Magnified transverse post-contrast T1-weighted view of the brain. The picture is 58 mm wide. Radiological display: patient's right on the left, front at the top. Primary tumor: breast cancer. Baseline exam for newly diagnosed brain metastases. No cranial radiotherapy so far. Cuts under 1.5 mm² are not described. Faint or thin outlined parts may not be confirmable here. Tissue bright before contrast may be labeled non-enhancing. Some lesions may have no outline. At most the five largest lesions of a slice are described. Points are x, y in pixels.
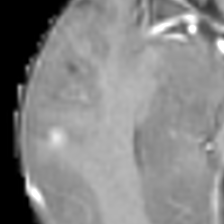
A metastasis, 7 × 6 mm, lies in the right temporal lobe. In the picture: (57, 138).